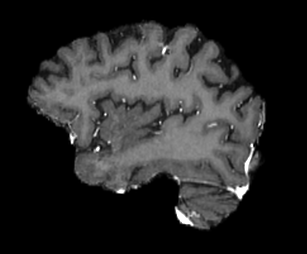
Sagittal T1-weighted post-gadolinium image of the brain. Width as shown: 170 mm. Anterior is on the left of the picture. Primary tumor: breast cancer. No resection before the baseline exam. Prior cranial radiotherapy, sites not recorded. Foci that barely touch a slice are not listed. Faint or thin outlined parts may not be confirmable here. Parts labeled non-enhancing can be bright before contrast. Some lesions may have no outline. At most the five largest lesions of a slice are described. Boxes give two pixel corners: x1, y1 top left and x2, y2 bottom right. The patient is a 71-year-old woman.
A faint lesion in the right frontal lobe measures 2 mm. Location in the picture: box x1=62 y1=78 x2=65 y2=82. A metastatic lesion in the right frontal lobe measures 8 × 6 mm. Its center does not enhance. Position: box x1=158 y1=43 x2=170 y2=55. An enhancing lesion, 5 mm, lies in the right cerebellar hemisphere. Location in the picture: box x1=191 y1=211 x2=199 y2=218.